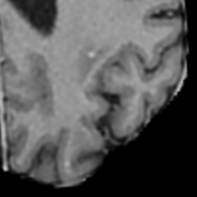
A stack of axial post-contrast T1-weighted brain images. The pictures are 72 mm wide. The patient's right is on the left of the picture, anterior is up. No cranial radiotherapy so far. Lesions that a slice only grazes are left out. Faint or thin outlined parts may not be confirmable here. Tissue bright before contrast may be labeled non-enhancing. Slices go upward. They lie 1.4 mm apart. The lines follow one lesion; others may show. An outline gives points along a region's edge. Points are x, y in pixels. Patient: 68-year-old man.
Slice 1: the lesion has no outline here.
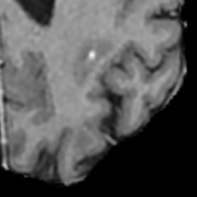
Slice 2: 6 × 4 mm, outline 90,49 97,50 97,60 89,65 87,53.
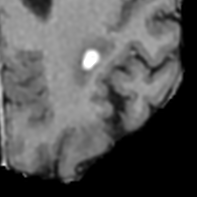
Slice 3: 9 × 6 mm, outline 88,49 96,49 101,54 101,60 89,70 82,68 82,59.
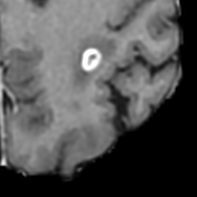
Slice 4: 10 × 8 mm, with a non-enhancing core, outline 89,47 100,49 103,56 101,64 93,72 86,72 82,68 82,53.
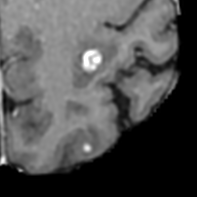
Slice 5: 10 × 8 mm, outline 86,49 98,49 102,56 101,64 91,74 82,68 82,55.
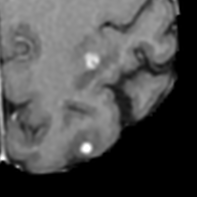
Slice 6: 8 × 7 mm, outline 88,51 96,51 101,56 101,64 95,70 87,70 84,67 82,57.
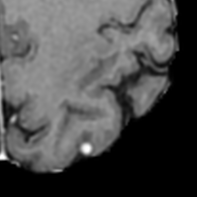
Slice 7: the lesion has no outline here.
{"lesion": "enhancing nodule in the left frontoparietal region", "size": "10 × 8 mm axial, 8 mm high, 0.29 mL", "non-enhancing core": "5%"}